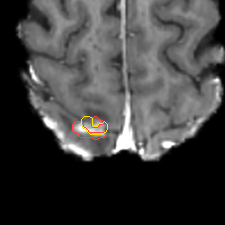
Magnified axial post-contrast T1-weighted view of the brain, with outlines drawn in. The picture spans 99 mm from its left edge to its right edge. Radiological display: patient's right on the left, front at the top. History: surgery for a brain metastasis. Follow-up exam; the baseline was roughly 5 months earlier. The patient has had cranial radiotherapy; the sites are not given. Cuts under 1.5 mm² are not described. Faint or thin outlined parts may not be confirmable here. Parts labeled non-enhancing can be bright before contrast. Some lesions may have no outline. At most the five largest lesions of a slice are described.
Red: tumor; yellow: surgical cavity.
- A resection cavity of 12 × 7 mm lies in the right frontoparietal region.
- Enhancing tissue at the cavity margin over the right frontoparietal region measures 15 mm from end to end in two parts.